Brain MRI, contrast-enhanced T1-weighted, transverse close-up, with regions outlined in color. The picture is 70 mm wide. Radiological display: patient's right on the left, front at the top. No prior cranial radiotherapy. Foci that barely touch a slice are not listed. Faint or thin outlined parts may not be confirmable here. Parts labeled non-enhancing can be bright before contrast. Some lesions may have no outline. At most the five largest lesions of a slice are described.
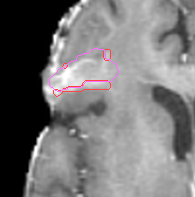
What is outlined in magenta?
Postoperative cavity in the right frontal lobe, 25 × 13 mm.
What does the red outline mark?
Enhancement along the surgical cavity, 26 × 12 mm in two parts, lies in the right frontal lobe. Enhancing tissue at the cavity margin in the right frontal lobe measures 2 mm. Its enhancement is faint at this level.